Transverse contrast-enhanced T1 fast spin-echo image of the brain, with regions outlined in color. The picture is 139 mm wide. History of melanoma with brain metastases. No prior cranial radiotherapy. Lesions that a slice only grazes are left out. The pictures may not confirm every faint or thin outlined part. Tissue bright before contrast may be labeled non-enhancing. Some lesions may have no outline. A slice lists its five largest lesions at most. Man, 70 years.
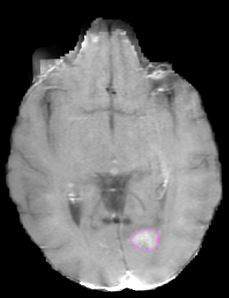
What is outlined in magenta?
There is an enhancing metastasis in the left cerebral hemisphere, measuring 17 × 14 mm.